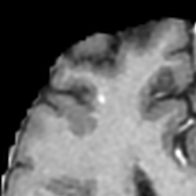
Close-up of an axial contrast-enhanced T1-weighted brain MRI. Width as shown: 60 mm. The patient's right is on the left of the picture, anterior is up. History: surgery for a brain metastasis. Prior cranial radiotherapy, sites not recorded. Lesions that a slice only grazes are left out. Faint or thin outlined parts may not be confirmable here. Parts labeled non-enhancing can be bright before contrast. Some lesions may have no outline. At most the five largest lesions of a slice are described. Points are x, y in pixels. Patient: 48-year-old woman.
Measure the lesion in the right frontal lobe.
About 3 mm.
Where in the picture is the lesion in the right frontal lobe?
(101, 99).